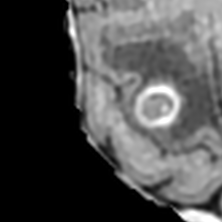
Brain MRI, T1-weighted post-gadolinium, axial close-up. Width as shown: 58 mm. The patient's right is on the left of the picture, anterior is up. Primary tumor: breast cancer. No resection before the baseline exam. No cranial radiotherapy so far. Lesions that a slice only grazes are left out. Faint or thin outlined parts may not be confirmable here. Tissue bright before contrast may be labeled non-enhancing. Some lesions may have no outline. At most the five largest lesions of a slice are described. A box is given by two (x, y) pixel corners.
{"lesion 1": "enhancing lesion in the right frontoparietal region, 16 × 14 mm, non-enhancing center; box (133, 76)-(184, 133)"}